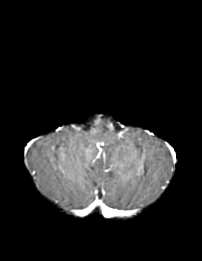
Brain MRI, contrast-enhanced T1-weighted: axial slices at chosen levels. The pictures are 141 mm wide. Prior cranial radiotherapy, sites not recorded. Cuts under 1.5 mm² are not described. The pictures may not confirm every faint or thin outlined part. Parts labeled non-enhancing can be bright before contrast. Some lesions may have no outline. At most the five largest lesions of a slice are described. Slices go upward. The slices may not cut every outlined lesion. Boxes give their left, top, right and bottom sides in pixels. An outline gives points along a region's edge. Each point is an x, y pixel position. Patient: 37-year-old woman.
Slice 1: No metastasis recorded here.
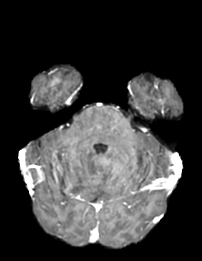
Slice 2: No metastasis recorded here.
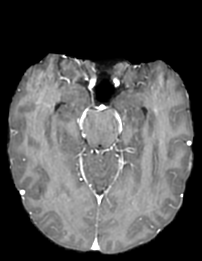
Slice 3: No metastasis is outlined at this level.
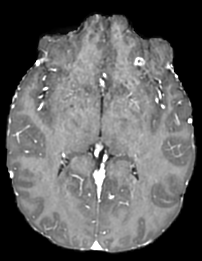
Slice 4: Enhancing nodule in the left frontal lobe, 10 × 8 mm, box left=133, top=56, right=146, bottom=67.
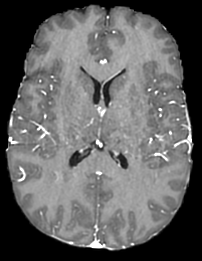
Slice 5: No lesion marked on this slice.
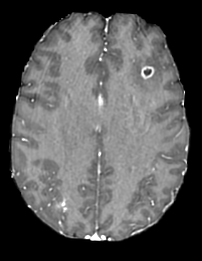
Slice 6: Enhancing nodule in the left frontal lobe, 12 × 10 mm, box left=141, top=65, right=155, bottom=81.
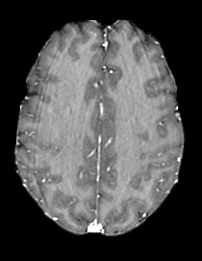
Slice 7: No metastasis is outlined at this level.
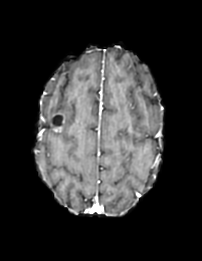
Slice 8: Ring-enhancing lesion in the right frontal lobe, 16 × 12 mm, box left=49, top=111, right=65, bottom=133.
Number of metastases: three; total tumor volume 1.8 mL. The largest by volume, 16 × 12 mm, is in the right frontal lobe.